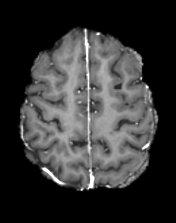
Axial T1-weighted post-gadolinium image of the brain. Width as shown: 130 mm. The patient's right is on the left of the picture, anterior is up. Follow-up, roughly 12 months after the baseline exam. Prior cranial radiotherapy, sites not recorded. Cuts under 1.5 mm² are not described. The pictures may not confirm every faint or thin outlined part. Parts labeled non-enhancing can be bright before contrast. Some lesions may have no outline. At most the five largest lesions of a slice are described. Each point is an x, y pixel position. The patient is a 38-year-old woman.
{"cavity": "in the left frontal lobe, 8 × 6 mm; (117, 88)"}